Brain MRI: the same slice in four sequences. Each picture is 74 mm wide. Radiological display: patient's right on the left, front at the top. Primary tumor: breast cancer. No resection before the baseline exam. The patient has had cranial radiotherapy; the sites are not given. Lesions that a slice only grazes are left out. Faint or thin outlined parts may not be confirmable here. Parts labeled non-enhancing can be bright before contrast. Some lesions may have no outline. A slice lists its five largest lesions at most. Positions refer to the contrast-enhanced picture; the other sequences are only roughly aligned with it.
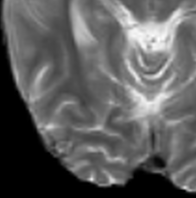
T2-weighted image.
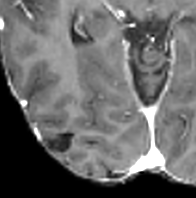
Contrast-enhanced T1-weighted image.
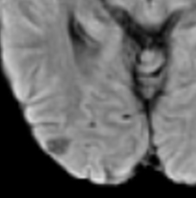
T2 FLAIR image.
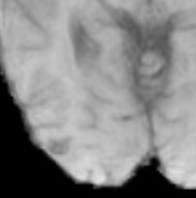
Unenhanced T1-weighted image.
Findings: Postoperative cavity in the right occipital lobe, 12 × 7 mm.
Impression: Surgical cavity.